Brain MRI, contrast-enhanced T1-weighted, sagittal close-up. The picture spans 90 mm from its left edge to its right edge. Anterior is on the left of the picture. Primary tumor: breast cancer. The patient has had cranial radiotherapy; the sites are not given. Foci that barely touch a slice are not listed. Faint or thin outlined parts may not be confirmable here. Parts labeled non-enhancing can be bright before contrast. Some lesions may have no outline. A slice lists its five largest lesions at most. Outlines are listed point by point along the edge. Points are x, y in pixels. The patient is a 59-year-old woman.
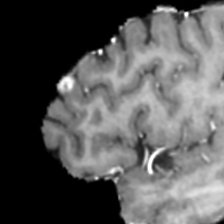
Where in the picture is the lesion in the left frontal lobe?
Outline 65,76 75,79 75,89 71,92 59,92 56,85.
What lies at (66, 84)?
An enhancing metastasis, 8 × 7 mm, lies in the left frontal lobe.
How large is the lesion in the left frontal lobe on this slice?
About 8 × 7 mm.